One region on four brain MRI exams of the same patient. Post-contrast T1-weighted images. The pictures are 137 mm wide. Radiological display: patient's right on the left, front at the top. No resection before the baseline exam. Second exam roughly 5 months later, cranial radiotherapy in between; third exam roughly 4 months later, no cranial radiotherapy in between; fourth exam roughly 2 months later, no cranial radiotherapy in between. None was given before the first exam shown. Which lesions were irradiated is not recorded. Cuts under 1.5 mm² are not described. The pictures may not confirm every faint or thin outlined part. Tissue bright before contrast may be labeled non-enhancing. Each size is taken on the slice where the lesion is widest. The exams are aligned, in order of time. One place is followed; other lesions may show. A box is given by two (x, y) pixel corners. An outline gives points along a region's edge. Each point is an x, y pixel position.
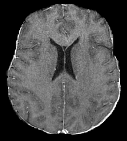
First exam: 77 mm across, 5.3 mL in two parts, parts at outline (16, 40) (18, 40) (18, 48) (16, 51) (16, 60) (15, 60) (13, 62) (12, 68) (9, 72) (9, 80) (8, 81) (7, 83) (7, 78) (8, 77) (7, 76) (7, 71) (9, 69) (10, 64) (14, 56) (14, 51) (16, 49) and (22, 24) and (27, 123).
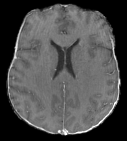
Second exam: 136 mm across, 21 mL, (22, 24).
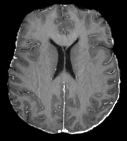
Third exam: 45 mm across, 7.3 mL in two parts, largest parts at (28, 123) and box (10, 59)-(14, 67) and (20, 25).
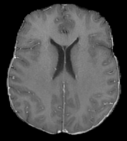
Fourth exam: 131 mm across, 13 mL, faint, largest parts at outline (17, 43) (17, 46) (16, 47) (16, 59) (15, 59) (13, 61) (13, 64) (11, 66) (11, 69) (9, 72) (9, 74) (7, 74) (8, 72) (8, 68) (9, 67) (10, 62) (13, 57) (13, 54) (14, 53) (14, 46) and box (7, 77)-(9, 89) and (10, 100).
A thin, surface-based enhancing metastasis over the right cerebral hemisphere is followed. On the second exam, it has a volume of 21 mL, previously 5.3 mL. On the third exam, it has a volume of 7.3 mL, previously 21 mL. On the fourth exam, it has a volume of 13 mL, previously 7.3 mL.